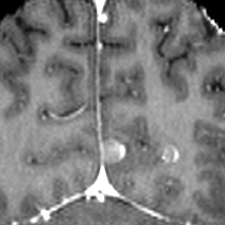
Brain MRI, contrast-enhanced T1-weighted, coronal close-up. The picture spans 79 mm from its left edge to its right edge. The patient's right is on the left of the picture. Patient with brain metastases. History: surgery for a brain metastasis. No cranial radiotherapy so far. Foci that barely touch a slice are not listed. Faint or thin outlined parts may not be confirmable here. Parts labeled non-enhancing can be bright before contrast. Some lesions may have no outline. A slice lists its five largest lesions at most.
A metastasis in the left parieto-occipital region measures 10 × 9 mm. In the left parieto-occipital region there is an enhancing metastasis, 7 × 7 mm.